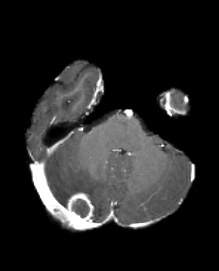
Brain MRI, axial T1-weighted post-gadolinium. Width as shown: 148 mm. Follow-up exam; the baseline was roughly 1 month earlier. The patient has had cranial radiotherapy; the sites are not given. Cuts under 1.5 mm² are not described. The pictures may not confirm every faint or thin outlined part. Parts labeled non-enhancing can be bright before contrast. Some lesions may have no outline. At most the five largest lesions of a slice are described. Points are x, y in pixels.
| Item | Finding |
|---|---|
| Lesion 1 | ring-enhancing metastasis in the right cerebellar hemisphere, 21 × 20 mm, rim-enhancing; (79, 205) |